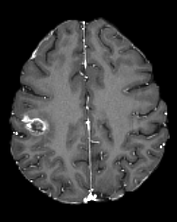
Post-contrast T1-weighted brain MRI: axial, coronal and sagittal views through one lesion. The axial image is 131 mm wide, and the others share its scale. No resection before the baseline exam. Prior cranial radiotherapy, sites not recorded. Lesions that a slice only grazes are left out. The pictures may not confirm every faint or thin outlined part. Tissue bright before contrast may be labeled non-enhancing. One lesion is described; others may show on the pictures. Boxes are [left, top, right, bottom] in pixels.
Axial: 21 × 15 mm, box [22, 115, 48, 136].
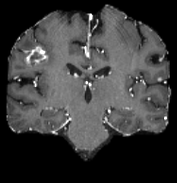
Coronal: 19 × 18 mm, box [24, 45, 48, 66].
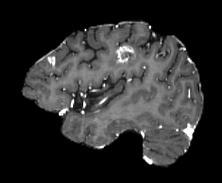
Sagittal: 16 × 14 mm, box [116, 45, 136, 64].
Findings: The images show an enhancing mass in the right frontoparietal region. Overall size: 21 × 15 mm axially, 16 mm craniocaudally; volume 1.9 mL. The non-enhancing core makes up 17% of its volume.